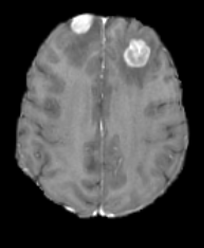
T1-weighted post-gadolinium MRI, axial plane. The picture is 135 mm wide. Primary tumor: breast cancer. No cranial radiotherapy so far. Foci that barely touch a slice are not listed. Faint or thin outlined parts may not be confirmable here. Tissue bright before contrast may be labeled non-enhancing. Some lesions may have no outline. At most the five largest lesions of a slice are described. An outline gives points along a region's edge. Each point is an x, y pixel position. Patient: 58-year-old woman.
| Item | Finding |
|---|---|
| Lesions on this slice | 2 |
| Lesion 1 | metastasis in the right frontal lobe, 17 × 13 mm; outline (81, 15) (93, 16) (93, 23) (91, 25) (90, 30) (85, 34) (75, 34) (72, 31) (71, 22) (72, 19) (75, 18) (76, 16) |
| Lesion 2 | enhancing metastasis in the left frontal lobe, 21 × 17 mm; outline (131, 39) (143, 39) (150, 48) (149, 59) (145, 67) (128, 67) (124, 60) (125, 50) (128, 48) |